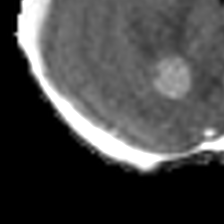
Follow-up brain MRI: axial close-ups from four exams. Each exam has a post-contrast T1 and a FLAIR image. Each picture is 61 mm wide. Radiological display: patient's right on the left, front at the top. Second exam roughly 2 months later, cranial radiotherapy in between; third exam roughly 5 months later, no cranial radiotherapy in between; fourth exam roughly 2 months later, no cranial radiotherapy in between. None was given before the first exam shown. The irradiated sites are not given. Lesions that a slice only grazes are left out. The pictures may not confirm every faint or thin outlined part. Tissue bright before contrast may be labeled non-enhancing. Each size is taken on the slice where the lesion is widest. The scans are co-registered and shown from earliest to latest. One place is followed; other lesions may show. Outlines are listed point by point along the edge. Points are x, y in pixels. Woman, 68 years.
First exam: 14 × 11 mm, 0.82 mL, outline (165, 57) (188, 62) (190, 91) (184, 101) (167, 101) (152, 90) (155, 62).
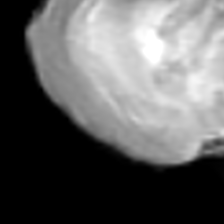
First exam, FLAIR: edema 52 × 39 mm at this level, 10 mL in all.
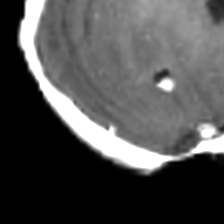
Second exam: 7 × 5 mm, 0.07 mL, outline (166, 76) (176, 79) (177, 82) (176, 91) (171, 94) (164, 94) (153, 83) (154, 79).
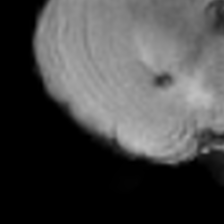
Second exam, FLAIR: edema 12 × 9 mm at this level, 1.9 mL in all.
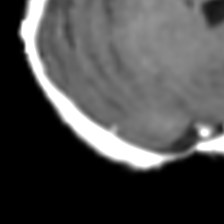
Third exam: no lesion outlined at this place.
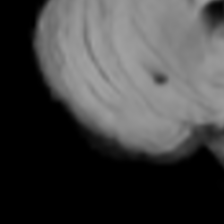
Third exam, FLAIR image.
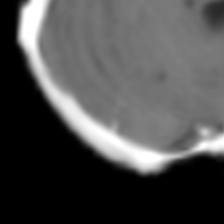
Fourth exam: no lesion outlined at this place.
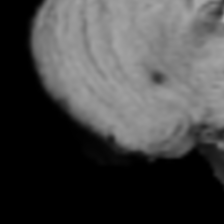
Fourth exam, FLAIR image.
- A metastasis in the right cerebellar hemisphere is followed.
- On the second exam, it has shrunk from 14 to 7 mm (volume 0.82 to 0.07 mL).
- On the third exam, it is no longer outlined (previously 7 mm).
- On the fourth exam, it still has no outline.